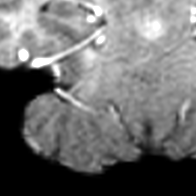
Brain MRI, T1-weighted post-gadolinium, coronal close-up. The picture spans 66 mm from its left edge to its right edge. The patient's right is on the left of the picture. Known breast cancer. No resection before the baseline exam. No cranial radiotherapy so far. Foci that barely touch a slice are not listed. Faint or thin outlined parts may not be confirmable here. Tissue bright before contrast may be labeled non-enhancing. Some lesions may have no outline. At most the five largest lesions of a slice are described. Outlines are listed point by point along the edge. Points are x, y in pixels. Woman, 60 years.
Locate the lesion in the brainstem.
Outline (147, 12) (168, 21) (168, 34) (157, 43) (148, 43) (134, 29) (135, 18).
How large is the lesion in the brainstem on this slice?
About 12 × 10 mm.